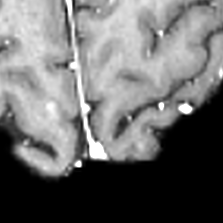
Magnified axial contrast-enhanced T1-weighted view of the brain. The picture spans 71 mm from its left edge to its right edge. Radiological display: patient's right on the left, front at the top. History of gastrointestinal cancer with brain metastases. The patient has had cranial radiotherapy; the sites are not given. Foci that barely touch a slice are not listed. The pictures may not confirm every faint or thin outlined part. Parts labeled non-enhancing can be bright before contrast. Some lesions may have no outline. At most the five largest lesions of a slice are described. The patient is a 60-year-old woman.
- There is a metastasis in the right frontoparietal region, measuring 6 × 4 mm. A rim of enhancement surrounds a non-enhancing core.
- There is a metastasis in the left frontoparietal region, measuring 4 mm.